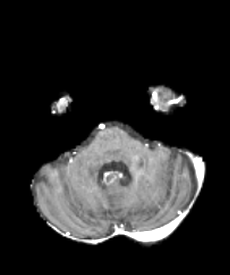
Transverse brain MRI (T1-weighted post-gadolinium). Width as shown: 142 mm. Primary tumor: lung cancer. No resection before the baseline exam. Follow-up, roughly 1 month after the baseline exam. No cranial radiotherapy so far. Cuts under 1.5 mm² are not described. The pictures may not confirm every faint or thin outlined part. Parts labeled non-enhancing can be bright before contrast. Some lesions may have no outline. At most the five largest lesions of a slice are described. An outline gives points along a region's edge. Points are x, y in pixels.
Findings: There is an enhancing metastasis in the cerebellum near the midline, measuring 10 × 10 mm. Its center does not enhance. Location in the picture: outline 110,170 114,171 118,178 107,186 102,179 103,174.
Impression: Metastasis in the cerebellum near the midline.